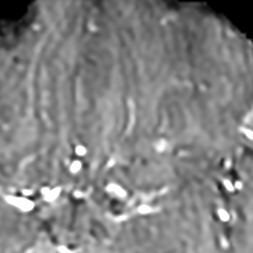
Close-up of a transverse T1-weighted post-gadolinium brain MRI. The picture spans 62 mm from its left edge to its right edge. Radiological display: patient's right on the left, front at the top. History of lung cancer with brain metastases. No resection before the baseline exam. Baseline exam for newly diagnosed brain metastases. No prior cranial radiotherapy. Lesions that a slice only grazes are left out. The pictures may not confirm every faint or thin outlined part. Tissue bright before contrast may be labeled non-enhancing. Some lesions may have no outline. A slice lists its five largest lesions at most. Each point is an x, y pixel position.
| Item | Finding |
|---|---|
| Lesion 1 | enhancing nodule in the left frontal lobe, 4 mm; (162, 145) |